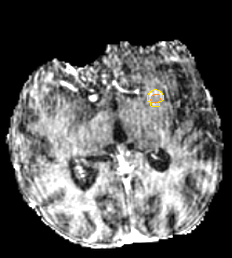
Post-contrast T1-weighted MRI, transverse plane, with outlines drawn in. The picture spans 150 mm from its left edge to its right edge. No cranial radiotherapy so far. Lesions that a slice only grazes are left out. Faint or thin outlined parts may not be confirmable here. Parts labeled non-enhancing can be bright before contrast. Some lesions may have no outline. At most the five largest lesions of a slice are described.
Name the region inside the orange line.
The non-enhancing core, 6 × 5 mm.
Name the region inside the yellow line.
There is an enhancing metastasis in the left deep gray matter, measuring 11 × 10 mm. It has a non-enhancing center.